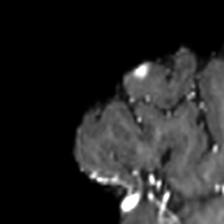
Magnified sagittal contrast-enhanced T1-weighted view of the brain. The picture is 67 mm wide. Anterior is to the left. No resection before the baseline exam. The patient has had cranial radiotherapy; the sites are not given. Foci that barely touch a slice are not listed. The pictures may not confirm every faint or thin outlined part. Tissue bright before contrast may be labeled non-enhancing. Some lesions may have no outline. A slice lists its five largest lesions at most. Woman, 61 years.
Findings: A plaque-like enhancing deposit over the left frontal region measures 6 × 3 mm. A sheet-like enhancing lesion over the left frontal region measures 10 × 5 mm.
Impression: Multiple brain metastases.